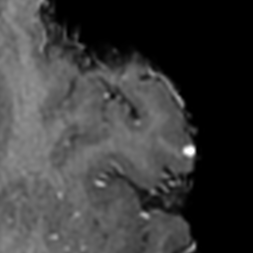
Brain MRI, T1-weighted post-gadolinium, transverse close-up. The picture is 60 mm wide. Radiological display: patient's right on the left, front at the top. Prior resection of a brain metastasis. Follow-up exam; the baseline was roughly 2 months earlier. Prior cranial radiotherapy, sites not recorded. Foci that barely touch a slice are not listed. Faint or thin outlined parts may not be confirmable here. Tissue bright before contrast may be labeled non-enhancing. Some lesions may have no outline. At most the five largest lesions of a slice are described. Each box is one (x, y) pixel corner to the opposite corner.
- An enhancing nodule, 4 mm, lies in the left frontal lobe. In the picture: box (183, 143) to (196, 158).